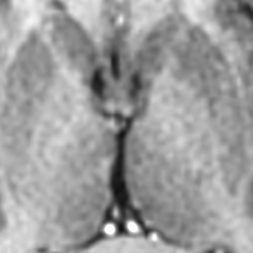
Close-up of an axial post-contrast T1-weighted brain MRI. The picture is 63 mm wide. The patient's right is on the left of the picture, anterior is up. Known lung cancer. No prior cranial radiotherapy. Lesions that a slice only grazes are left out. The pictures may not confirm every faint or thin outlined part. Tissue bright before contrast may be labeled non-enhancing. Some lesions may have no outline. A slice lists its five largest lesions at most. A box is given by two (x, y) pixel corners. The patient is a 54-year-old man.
A lesion near the midline measures 4 mm. It is faint on this slice. In the picture: box (100, 156)-(111, 170).